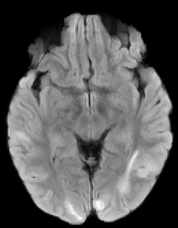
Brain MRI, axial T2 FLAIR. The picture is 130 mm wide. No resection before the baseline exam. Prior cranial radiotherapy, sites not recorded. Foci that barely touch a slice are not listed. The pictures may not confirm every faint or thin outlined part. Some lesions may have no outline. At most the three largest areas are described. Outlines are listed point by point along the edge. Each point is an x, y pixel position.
{"edema 1": "35 × 22 mm in the left cerebral hemisphere; outline (135, 151) (139, 151) (139, 158) (140, 159) (143, 159) (144, 156) (146, 156) (150, 160) (153, 161) (157, 165) (157, 171) (149, 174) (149, 170) (151, 168) (146, 163) (137, 164) (135, 166) (135, 173) (132, 173) (130, 175) (130, 190) (129, 193) (127, 193) (126, 195) (120, 195) (118, 189) (119, 182) (122, 179) (122, 177) (125, 175) (126, 169) (128, 167) (129, 159)", "edema 2": "18 × 8 mm; outline (68, 201) (83, 214) (84, 218) (82, 221) (72, 219) (68, 214) (67, 209) (65, 208) (65, 202)"}